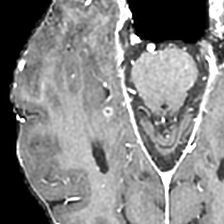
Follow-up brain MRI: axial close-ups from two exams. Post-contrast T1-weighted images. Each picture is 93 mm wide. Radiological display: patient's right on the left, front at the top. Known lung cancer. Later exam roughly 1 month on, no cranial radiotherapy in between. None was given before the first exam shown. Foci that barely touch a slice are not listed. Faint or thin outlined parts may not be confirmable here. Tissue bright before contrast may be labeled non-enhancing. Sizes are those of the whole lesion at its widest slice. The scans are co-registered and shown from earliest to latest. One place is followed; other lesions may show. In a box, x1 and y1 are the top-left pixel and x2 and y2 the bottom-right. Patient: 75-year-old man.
First exam: 6 × 6 mm, 0.06 mL, box x1=101 y1=106 x2=114 y2=120.
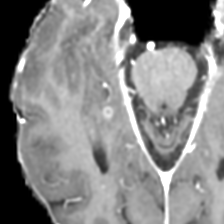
Second exam: 6 × 6 mm, 0.10 mL, box x1=101 y1=104 x2=115 y2=120.
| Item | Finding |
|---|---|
| Lesion | lesion in the right temporal lobe |
| Second exam | measures 6 mm against 6 mm before (volume 0.06 to 0.10 mL) |